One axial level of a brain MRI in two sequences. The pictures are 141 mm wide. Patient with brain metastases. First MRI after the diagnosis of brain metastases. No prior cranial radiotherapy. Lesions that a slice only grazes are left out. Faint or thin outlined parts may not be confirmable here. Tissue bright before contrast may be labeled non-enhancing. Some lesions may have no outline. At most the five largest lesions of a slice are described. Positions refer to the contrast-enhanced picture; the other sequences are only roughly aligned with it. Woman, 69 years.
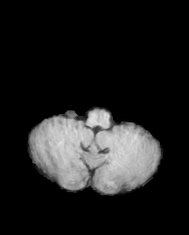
Pre-contrast T1-weighted image.
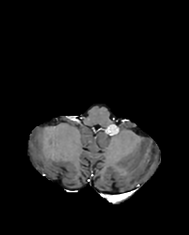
Post-contrast T1-weighted image.
{"lesions on this slice": 2, "lesion 1": "plaque-like enhancing deposit over the right cerebellar hemisphere, 10 × 5 mm", "lesion 2": "metastasis in the left posterior fossa, 12 × 10 mm"}